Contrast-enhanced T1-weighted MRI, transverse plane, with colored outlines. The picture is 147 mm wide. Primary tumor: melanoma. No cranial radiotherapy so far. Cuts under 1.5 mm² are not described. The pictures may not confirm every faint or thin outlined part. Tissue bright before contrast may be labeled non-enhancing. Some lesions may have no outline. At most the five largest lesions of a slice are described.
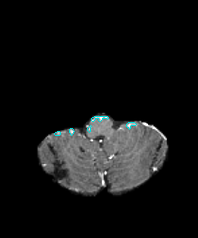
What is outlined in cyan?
A thin, surface-based enhancing metastasis over the right cerebellar hemisphere measures 4 mm. An enhancing lesion in the right cerebellar hemisphere measures 4 mm. There is a lesion in the right posterior fossa, measuring 4 mm. It is faint on this slice. Over the brainstem there is a plaque-like enhancing deposit, 12 mm long and up to 3 mm thick. There is an enhancing nodule in the left cerebellar hemisphere, measuring 7 × 4 mm.